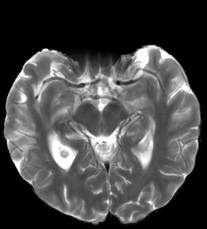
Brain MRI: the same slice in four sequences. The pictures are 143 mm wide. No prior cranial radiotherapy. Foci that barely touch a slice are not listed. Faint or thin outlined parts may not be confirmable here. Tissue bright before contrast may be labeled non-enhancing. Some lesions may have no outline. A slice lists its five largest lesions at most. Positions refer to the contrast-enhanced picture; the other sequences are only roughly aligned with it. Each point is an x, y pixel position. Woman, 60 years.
T2-weighted image.
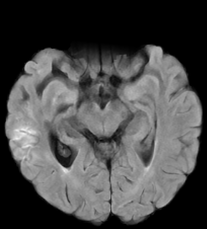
T2 FLAIR image.
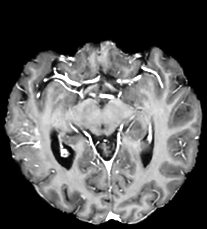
T1-weighted post-gadolinium image.
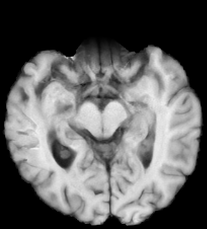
Pre-contrast T1-weighted image.
Three lesions are outlined on this slice. A metastasis, 24 × 14 mm in seven parts, lies in the right temporal lobe. Bright T2/FLAIR signal (edema) of 20 × 16 mm is outlined beside it. Location in the picture: largest parts at (31, 117) and (35, 130) and (38, 146). A metastasis in the right occipital lobe measures 4 mm. No surrounding edema is seen on this slice. Location in the picture: (82, 196). There is an enhancing metastasis in the paramedian parieto-occipital region, measuring 2 mm. Position: (117, 171).